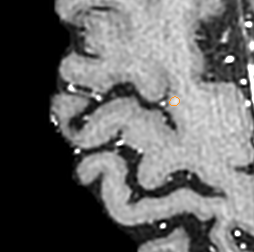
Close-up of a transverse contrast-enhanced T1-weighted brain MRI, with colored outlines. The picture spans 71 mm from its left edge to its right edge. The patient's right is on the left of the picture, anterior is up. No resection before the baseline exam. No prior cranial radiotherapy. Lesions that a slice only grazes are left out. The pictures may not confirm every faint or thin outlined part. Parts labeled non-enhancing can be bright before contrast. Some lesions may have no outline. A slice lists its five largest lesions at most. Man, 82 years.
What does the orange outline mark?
There is an enhancing nodule in the right frontal lobe, measuring 3 mm.